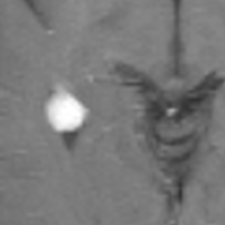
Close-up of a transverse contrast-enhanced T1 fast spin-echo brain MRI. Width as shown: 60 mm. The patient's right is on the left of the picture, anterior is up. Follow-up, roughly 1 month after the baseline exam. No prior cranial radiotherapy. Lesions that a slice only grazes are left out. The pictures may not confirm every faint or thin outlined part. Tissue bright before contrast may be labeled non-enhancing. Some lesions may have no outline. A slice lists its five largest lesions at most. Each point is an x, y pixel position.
There is a metastatic lesion in the right cerebral hemisphere, measuring 14 × 11 mm. In the picture: (66, 112).